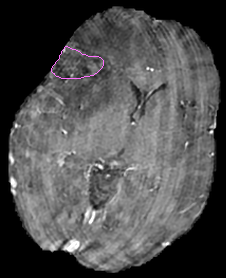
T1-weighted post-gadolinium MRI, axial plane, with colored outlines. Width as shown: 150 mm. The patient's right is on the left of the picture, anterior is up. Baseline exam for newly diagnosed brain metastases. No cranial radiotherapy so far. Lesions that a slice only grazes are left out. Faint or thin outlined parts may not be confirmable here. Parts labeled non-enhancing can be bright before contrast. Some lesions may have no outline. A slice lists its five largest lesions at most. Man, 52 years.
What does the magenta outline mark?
Postoperative cavity in the right fronto-insular region, 34 × 22 mm.